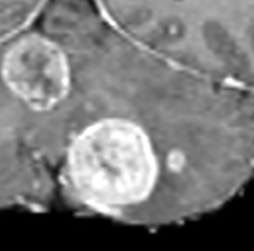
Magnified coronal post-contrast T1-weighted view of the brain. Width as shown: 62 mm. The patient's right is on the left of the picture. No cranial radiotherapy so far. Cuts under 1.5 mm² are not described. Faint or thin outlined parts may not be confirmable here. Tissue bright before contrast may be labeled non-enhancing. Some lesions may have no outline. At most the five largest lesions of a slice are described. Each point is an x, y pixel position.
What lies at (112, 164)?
There is a metastasis in the left cerebellar hemisphere, measuring 30 × 24 mm in two parts. It is partly non-enhancing.